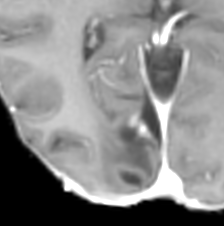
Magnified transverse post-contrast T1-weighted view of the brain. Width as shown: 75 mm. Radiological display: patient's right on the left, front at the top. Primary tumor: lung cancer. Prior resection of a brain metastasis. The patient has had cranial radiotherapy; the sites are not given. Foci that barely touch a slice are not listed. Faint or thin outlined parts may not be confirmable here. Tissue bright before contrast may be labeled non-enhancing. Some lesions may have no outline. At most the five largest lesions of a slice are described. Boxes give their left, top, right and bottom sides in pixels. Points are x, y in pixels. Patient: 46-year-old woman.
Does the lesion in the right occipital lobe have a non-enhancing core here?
No non-enhancing core is outlined in it.
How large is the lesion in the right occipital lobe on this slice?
About 8 × 4 mm.
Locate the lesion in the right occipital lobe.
Box left=131, top=117, right=148, bottom=137.